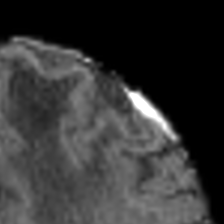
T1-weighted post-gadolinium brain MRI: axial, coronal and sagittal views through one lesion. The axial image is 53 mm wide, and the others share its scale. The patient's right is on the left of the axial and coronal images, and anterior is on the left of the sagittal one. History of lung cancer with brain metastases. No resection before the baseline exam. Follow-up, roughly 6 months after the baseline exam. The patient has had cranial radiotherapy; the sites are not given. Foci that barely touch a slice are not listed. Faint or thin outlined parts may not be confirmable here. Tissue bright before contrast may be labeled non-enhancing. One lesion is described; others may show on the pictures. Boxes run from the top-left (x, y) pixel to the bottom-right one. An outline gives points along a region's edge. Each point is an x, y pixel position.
Axial: 16 mm long and up to 4 mm thick, outline 130,91 140,91 145,100 151,101 163,114 167,128 179,139 167,139 152,122 137,118 136,106 127,98.
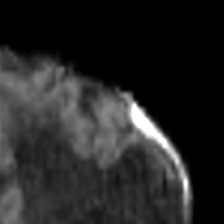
Coronal: 26 mm from end to end in two parts, parts at outline 128,98 142,107 146,116 157,127 163,128 167,140 184,158 184,168 173,163 157,147 157,142 149,134 136,132 133,126 133,105 128,103 and box (182, 170) to (193, 190).
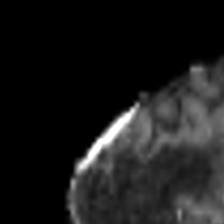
Sagittal: 24 mm from end to end in two parts, parts at box (71, 178) to (79, 184) and outline 135,105 139,105 139,111 131,114 128,125 122,130 119,137 112,142 106,143 100,154 92,160 89,167 82,173 75,169 74,164 88,152 92,143 100,137 104,128 110,127 122,113 129,112 130,108.
- There is a thin, surface-based enhancing metastasis over the left frontal region.
- It extends over 16 mm in the axial plane and 22 mm in height; volume 0.56 mL.